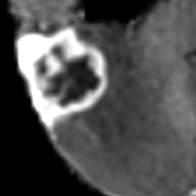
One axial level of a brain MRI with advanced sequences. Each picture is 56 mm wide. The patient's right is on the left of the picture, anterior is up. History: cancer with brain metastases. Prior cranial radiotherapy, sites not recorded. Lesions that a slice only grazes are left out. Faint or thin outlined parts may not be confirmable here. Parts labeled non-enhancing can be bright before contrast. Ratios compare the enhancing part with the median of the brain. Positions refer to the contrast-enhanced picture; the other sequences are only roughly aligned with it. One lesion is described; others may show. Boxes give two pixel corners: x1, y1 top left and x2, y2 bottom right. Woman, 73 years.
Post-contrast T1-weighted image.
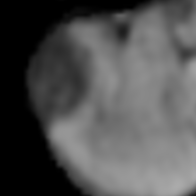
Diffusion-weighted image.
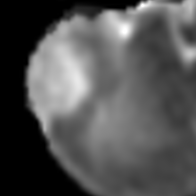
ADC map.
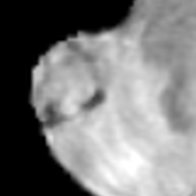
Susceptibility-weighted image.
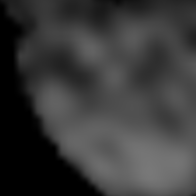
Arterial spin labeling perfusion image.
Near the tentorium on the right there is a ring-enhancing metastasis, 28 × 24 mm. It is partly non-enhancing. Position: box x1=28 y1=28 x2=109 y2=124. The ADC of the enhancing part is about 1.8 times that of brain. The ASL signal of the enhancing part is about 0.7 times that of brain.